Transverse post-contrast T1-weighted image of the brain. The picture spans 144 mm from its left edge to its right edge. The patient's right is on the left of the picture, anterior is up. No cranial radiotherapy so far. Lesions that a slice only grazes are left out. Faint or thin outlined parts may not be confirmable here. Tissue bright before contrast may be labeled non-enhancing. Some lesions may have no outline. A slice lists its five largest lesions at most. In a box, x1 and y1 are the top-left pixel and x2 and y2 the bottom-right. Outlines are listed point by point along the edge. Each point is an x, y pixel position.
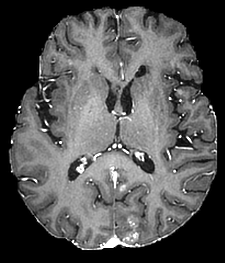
Findings: This slice shows three metastases. In the paramedian parietal region there is an enhancing lesion, 8 × 5 mm. In the picture: outline 125,181 128,182 128,185 126,187 126,190 125,191 120,191 119,186 124,184. An enhancing lesion in the left parieto-occipital region measures 19 × 10 mm. Location in the picture: outline 128,216 134,216 138,219 138,227 136,228 136,231 139,232 139,238 132,245 128,245 123,241 123,238 133,230 127,221. There is an enhancing lesion in the left frontal lobe, measuring 4 mm. Location in the picture: box x1=178 y1=89 x2=183 y2=95.
Impression: Multiple brain metastases.